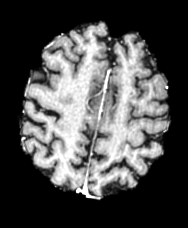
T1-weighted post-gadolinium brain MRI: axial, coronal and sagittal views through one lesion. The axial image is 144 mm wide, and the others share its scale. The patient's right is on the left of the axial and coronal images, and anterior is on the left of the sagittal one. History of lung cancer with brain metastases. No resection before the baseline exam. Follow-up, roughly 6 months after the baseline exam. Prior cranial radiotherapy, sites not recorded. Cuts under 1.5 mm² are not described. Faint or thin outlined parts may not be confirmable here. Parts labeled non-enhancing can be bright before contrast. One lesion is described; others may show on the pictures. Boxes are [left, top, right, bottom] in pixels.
Axial: 6 × 4 mm, faint, box [128, 91, 135, 96].
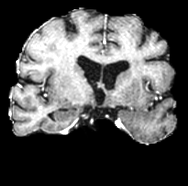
Coronal: 6 × 6 mm, faint, box [128, 40, 135, 47].
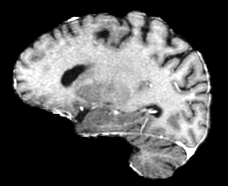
Sagittal: 5 × 3 mm, faint, box [90, 40, 96, 45].
There is a metastatic lesion in the left frontal lobe. It measures 6 × 4 mm in the axial plane and 5 mm in total height, with a volume of 0.04 mL.